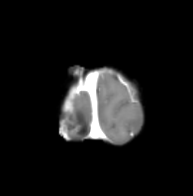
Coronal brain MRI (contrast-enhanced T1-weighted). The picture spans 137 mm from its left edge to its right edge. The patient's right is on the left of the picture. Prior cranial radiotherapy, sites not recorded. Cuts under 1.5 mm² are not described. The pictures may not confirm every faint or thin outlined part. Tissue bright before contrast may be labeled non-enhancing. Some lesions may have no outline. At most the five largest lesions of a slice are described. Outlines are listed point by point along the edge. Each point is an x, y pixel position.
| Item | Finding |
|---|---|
| Cavity | near the tentorium on the right, 12 × 8 mm; outline 59,121 65,121 66,122 67,121 74,121 74,123 71,125 69,122 65,123 63,125 62,132 59,130 |
| Lesion 1 | enhancement along the surgical cavity on the right, 9 × 5 mm; outline 59,131 66,132 67,136 70,138 69,140 65,140 63,136 61,135 |